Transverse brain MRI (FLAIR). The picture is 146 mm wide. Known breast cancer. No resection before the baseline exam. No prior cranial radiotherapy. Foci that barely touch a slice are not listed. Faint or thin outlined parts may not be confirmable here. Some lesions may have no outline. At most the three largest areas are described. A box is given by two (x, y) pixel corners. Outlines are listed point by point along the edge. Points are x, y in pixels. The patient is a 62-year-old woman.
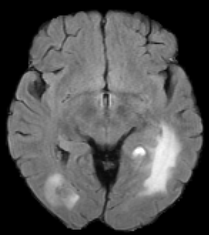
Edema of 53 × 29 mm surrounds a 16 × 14 mm lesion near the tentorium on the left. Extent of the bright signal: box (134, 123)-(181, 195). A lesion of 15 × 14 mm in the right temporo-occipital region has surrounding bright signal, in keeping with edema, over 28 × 20 mm. Extent of the bright signal: outline (55, 173) (61, 174) (67, 180) (67, 183) (59, 184) (55, 188) (55, 193) (59, 198) (64, 201) (69, 201) (74, 197) (75, 193) (80, 195) (80, 200) (71, 209) (64, 205) (51, 204) (47, 200) (46, 183) (48, 177).